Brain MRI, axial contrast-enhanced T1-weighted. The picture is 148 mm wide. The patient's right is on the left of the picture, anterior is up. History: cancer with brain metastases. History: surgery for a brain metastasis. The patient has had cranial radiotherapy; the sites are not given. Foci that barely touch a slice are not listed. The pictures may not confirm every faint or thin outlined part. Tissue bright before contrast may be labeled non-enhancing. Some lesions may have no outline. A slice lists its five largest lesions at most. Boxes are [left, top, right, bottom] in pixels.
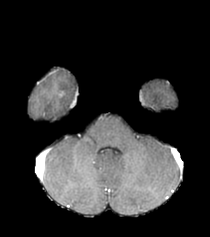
{"lesion 1": "poorly enhancing lesion in the right temporal lobe, 7 × 6 mm; box [57, 90, 66, 98]"}